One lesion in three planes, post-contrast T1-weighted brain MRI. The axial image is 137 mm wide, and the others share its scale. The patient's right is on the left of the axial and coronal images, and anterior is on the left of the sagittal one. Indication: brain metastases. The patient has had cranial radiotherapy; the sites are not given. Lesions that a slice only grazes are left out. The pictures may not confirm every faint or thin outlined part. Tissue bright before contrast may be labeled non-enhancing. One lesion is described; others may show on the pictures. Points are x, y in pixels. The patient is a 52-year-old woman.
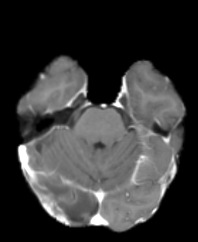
Axial: 12 × 8 mm, (61, 218).
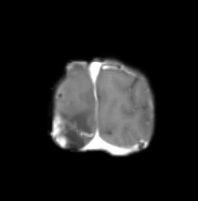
Coronal: 8 × 7 mm, (60, 140).
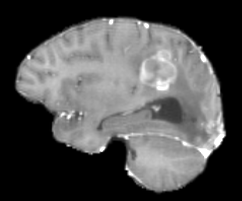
Sagittal: 10 × 7 mm, (218, 139).
Findings: There is enhancing tissue at the cavity margin near the tentorium on the right. It extends over 12 mm in the axial plane and 8 mm in height; volume 0.21 mL.